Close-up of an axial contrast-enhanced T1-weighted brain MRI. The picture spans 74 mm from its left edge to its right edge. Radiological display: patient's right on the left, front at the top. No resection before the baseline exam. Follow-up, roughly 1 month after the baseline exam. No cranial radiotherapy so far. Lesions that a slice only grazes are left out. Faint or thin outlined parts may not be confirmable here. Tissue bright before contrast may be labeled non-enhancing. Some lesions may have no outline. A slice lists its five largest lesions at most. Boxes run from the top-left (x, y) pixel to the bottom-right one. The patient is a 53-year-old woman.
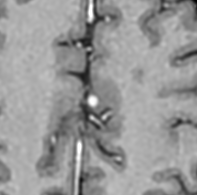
A metastasis, 5 mm, lies in the paramedian frontal region. Position: box (87, 95) to (99, 107).